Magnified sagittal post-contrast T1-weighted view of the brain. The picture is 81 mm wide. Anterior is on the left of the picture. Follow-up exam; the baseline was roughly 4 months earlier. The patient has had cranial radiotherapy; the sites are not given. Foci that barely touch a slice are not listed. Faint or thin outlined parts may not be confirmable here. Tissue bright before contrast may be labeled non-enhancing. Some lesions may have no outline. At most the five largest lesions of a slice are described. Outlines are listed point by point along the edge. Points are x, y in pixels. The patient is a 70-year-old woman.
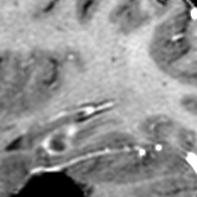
Findings: In the left temporal lobe there is a ring-enhancing metastasis, 16 × 12 mm. A small part of it does not enhance. Position: outline (61, 123) (78, 125) (76, 145) (65, 156) (49, 156) (40, 141).
Impression: Ring-enhancing metastasis in the left temporal lobe.